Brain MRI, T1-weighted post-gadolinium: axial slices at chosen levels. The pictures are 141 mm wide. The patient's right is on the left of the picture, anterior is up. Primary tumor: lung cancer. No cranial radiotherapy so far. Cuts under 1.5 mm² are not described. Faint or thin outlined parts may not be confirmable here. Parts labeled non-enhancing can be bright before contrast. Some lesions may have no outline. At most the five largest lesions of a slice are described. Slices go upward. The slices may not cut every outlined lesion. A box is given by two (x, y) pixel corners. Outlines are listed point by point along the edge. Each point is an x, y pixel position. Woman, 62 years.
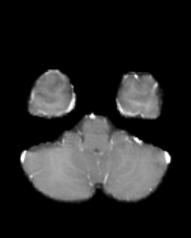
Slice 1: No lesion marked on this slice.
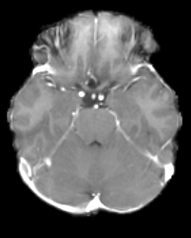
Slice 2: No lesion marked on this slice.
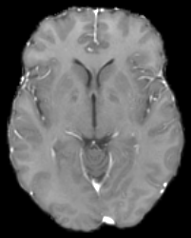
Slice 3: No lesion marked on this slice.
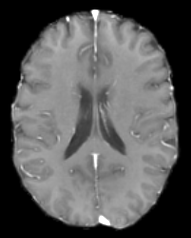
Slice 4: No metastasis is outlined at this level.
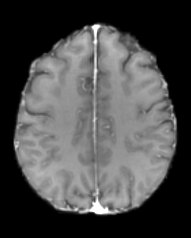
Slice 5: No lesion marked on this slice.
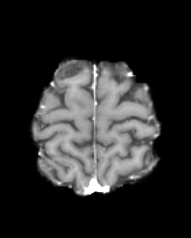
Slice 6: No metastasis recorded here.
No enhancing metastasis is recorded on this study.